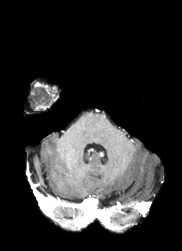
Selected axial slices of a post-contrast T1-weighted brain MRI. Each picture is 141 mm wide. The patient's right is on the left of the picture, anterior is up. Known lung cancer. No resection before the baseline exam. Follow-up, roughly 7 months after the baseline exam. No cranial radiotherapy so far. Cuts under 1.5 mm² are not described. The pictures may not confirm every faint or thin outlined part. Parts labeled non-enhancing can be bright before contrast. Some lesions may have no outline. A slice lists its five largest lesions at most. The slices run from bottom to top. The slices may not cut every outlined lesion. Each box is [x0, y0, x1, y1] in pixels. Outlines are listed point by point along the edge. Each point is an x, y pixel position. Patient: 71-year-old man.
Slice 1: No lesion marked on this slice.
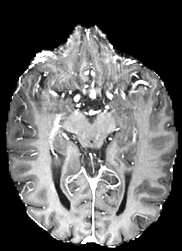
Slice 2: No metastasis recorded here.
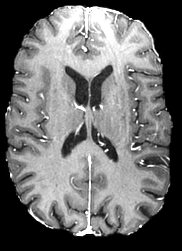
Slice 3: No metastasis recorded here.
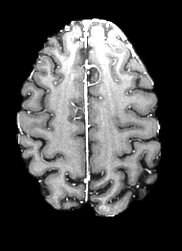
Slice 4: Faint lesion in the right parietal lobe, 2 mm, box [47, 183, 49, 185].
A single metastasis is outlined in the right parietal lobe: 2 mm, 0.002 mL.